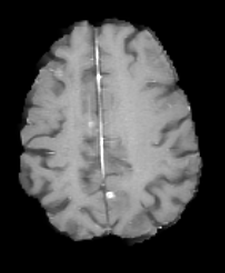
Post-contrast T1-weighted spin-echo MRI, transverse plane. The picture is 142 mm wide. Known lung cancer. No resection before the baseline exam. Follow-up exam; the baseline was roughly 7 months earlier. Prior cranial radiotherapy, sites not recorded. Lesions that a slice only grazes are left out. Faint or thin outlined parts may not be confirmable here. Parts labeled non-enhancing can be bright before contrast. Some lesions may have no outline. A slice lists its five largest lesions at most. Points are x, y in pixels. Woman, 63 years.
Findings: A poorly enhancing lesion in the right frontal lobe measures 7 × 6 mm. Position: (57, 75). A lesion in the paramedian frontal region measures 2 mm. It is faint on this slice. Position: (88, 124). An enhancing metastasis, 8 × 6 mm, lies in the paramedian parietal region. Location in the picture: (109, 194).
Impression: Multiple brain metastases.